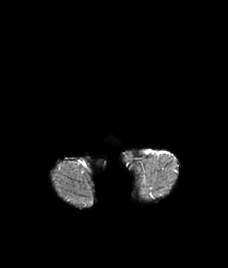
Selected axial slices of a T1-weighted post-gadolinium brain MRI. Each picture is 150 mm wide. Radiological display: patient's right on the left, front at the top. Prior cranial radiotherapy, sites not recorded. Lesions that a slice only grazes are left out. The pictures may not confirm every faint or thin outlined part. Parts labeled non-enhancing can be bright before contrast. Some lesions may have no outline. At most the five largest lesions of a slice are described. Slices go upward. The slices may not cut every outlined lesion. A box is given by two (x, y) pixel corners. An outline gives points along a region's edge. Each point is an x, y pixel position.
Slice 1: Metastasis in the left cerebellar hemisphere, 3 mm.
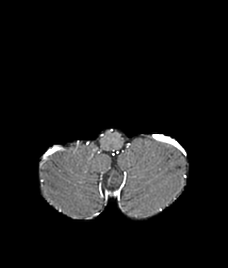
Slice 2: Poorly enhancing lesion in the right cerebellar hemisphere, 2 mm, box (59, 169)-(61, 172).
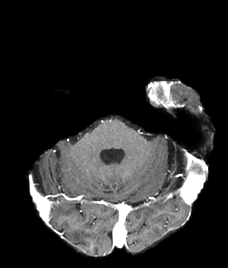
Slice 3: No lesion marked on this slice.
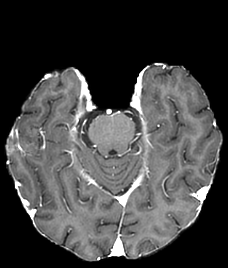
Slice 4: No metastasis is outlined at this level.
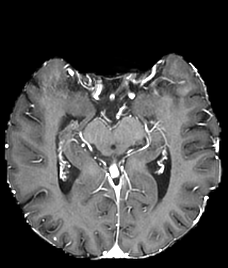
Slice 5: Metastasis in the right parieto-occipital region, 4 mm.
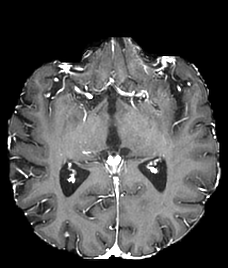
Slice 6: Enhancing metastasis in the right parieto-occipital region, 4 mm.
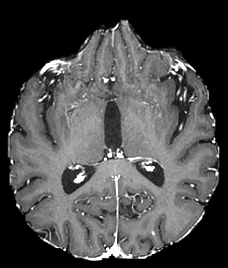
Slice 7: Enhancing lesion in the left parieto-occipital region, 4 mm.
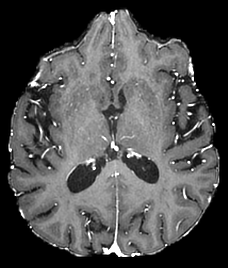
Slice 8: No metastasis recorded here.
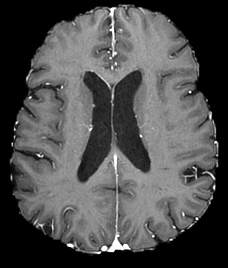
Slice 9: Enhancing metastasis in the right deep gray matter, 3 mm.
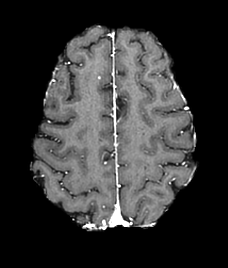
Slice 10: Enhancing lesion in the right frontal lobe, 3 mm.
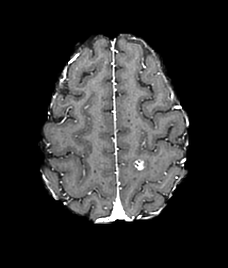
Slice 11: Enhancing nodule in the right frontal lobe, 2 mm; metastasis in the left frontoparietal region, 9 × 8 mm.
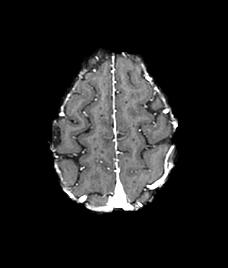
Slice 12: No lesion marked on this slice.
Nine metastases are outlined on this exam, with a total volume of 0.43 mL. The largest by volume lies in the left frontoparietal region and measures 9 × 8 mm. Seven lie above the tentorium and two below it.